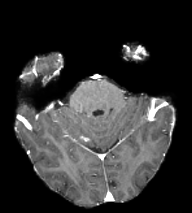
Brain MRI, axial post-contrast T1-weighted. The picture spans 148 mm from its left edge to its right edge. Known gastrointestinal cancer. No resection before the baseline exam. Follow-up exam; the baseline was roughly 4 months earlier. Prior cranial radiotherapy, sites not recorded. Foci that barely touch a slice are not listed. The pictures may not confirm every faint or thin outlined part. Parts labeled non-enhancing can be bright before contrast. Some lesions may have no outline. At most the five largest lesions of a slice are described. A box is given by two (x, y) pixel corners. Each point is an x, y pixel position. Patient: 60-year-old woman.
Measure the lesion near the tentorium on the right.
About 10 × 5 mm.
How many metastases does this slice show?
One: 10 × 5 mm near the tentorium on the right.
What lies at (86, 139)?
A metastatic lesion, 10 × 5 mm, lies near the tentorium on the right.